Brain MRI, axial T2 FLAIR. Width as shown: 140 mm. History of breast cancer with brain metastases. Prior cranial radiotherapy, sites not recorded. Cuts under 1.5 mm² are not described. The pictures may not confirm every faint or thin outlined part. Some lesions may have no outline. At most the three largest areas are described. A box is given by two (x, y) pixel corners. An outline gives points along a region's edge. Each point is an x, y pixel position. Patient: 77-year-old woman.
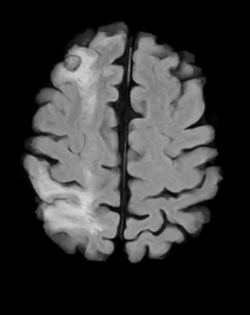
Edema of 34 × 27 mm is seen at this level, with no outlined lesion in it. Extent of the bright signal: box (45, 190)-(102, 234). Edema of 35 × 23 mm surrounds a 13 × 10 mm lesion in the right frontal lobe. Extent of the bright signal: outline (75, 47) (83, 48) (87, 52) (96, 56) (96, 61) (92, 67) (96, 75) (96, 81) (87, 93) (89, 95) (92, 93) (96, 96) (96, 104) (91, 108) (86, 102) (87, 96) (84, 95) (83, 89) (73, 81) (62, 78) (58, 72) (59, 68) (63, 67) (66, 73) (72, 76) (83, 68) (83, 61) (76, 56) (71, 56) (71, 51). Edema of 13 × 5 mm is seen at this level, with no outlined lesion in it. Extent of the bright signal: box (43, 186)-(66, 196).